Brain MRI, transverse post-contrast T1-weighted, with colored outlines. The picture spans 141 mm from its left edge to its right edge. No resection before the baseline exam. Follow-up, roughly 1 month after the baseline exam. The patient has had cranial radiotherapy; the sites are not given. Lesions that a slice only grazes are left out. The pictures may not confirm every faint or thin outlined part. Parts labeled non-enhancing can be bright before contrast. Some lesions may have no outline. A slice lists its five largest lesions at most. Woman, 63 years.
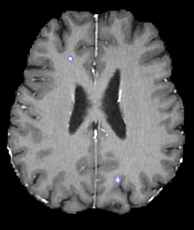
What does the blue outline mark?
There is an enhancing nodule in the right frontal lobe, measuring 4 mm. An enhancing nodule in the left parietal lobe measures 5 × 4 mm.